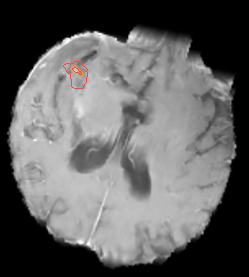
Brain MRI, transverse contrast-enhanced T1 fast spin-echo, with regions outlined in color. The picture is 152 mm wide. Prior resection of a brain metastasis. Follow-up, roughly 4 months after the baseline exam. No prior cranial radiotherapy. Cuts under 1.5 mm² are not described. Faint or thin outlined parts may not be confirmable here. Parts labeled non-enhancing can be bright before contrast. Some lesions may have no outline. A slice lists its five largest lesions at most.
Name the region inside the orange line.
In the right cerebral hemisphere there is enhancing tissue at the cavity margin, 8 × 4 mm. It barely stands out from the surrounding brain here.
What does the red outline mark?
A resection cavity of 18 × 14 mm lies in the right cerebral hemisphere.